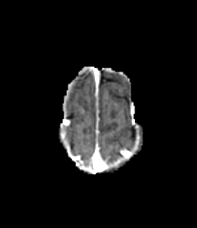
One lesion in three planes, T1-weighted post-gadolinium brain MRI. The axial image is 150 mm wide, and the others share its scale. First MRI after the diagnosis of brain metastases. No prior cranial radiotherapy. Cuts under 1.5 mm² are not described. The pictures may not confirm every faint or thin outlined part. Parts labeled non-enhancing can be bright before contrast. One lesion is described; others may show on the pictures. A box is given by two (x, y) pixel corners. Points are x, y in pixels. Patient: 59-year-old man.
Axial: 5 mm, box (60, 122)-(64, 127).
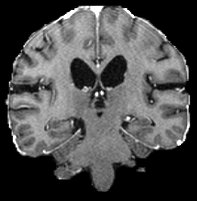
Coronal: 10 × 2 mm, (59, 17).
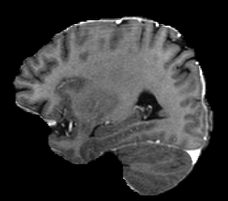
Sagittal: 4 mm, box (122, 16)-(127, 19).
Findings: There is an enhancing lesion at the surface of the right frontal lobe. It measures 5 mm in the axial plane and 5 mm in total height, with a volume of 0.04 mL.